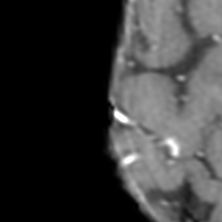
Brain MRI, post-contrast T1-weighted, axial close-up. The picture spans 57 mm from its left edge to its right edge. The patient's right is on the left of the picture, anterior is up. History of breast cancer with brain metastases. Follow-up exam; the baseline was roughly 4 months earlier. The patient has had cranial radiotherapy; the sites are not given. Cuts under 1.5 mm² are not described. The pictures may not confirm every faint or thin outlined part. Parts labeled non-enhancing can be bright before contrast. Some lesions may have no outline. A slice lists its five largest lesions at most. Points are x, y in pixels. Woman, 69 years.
In the right frontoparietal region there is a metastasis, 6 × 4 mm. In the picture: (170, 141).